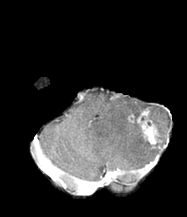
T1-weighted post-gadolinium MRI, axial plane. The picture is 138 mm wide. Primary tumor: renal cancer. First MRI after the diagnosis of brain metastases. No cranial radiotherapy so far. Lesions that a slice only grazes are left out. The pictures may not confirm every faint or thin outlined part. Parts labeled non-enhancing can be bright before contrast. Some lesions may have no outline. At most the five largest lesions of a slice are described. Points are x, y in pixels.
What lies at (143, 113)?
There is enhancing tissue at the cavity margin in the left cerebellar hemisphere, measuring 19 × 8 mm in two parts.